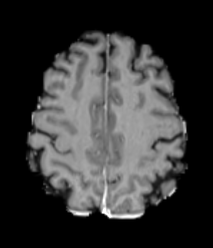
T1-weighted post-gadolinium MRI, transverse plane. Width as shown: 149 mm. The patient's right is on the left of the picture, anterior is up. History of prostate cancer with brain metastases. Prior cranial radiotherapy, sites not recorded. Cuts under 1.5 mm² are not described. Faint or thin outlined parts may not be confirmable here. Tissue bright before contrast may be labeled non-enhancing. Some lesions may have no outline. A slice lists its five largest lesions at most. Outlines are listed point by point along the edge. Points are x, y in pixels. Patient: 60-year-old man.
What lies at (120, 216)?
Over the left cerebral hemisphere there is a plaque-like enhancing deposit, 24 mm long and up to 6 mm thick.
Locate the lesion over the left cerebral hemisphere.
Outline (111, 213) (142, 213) (143, 214) (142, 217) (139, 218) (131, 219) (127, 218) (126, 220) (118, 220) (116, 218) (110, 218) (109, 215).